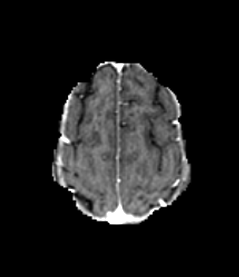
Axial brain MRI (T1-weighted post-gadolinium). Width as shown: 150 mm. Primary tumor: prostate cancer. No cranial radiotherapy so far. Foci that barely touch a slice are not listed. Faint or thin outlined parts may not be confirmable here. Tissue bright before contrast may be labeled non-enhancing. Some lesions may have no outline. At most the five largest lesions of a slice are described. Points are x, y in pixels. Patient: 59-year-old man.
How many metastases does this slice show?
Four: 58 mm from end to end in two parts over the right frontoparietal region, 32 mm long and up to 5 mm thick over the right frontal region, 18 mm long and up to 5 mm thick over the left parieto-occipital region and 73 mm from end to end in three parts over the left frontoparietal region.
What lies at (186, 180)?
A sheet-like enhancing lesion over the left frontoparietal region measures 73 mm from end to end in three parts.